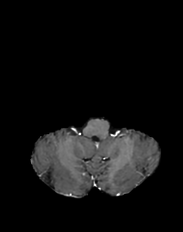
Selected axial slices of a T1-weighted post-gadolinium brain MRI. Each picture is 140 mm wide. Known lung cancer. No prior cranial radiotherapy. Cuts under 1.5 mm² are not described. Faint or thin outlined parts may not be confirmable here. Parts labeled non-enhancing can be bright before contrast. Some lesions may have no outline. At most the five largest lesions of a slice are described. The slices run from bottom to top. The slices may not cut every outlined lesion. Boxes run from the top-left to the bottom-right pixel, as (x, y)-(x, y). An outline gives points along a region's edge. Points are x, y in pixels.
Slice 1: Metastasis in the right medial cerebellum, 3 mm, box (82, 172)-(86, 176).
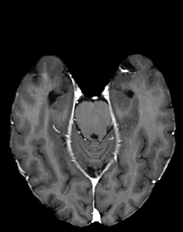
Slice 2: No lesion marked on this slice.
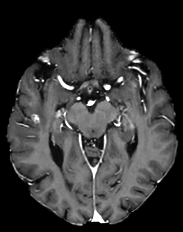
Slice 3: Enhancing lesion in the right temporal lobe, 10 × 7 mm, box (30, 113)-(40, 124).
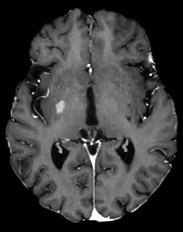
Slice 4: Metastasis in the right deep gray matter, 12 × 8 mm, box (56, 100)-(66, 115).
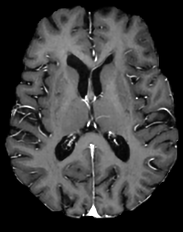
Slice 5: No metastasis recorded here.
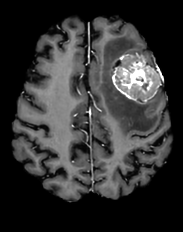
Slice 6: Enhancing lesion in the left frontal lobe, 43 × 38 mm, box (110, 52)-(164, 104).
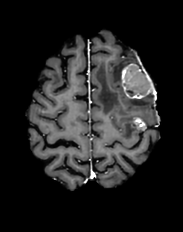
Slice 7: Enhancing lesion in the left frontal lobe, 59 × 24 mm in two parts, parts at box (121, 51)-(157, 107) and box (156, 111)-(161, 124); metastasis in the left frontoparietal region, 13 × 11 mm, box (131, 117)-(147, 131).
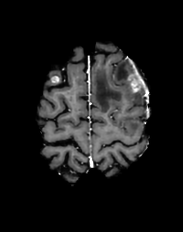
Slice 8: Metastasis in the right frontal lobe, 8 × 7 mm, box (51, 76)-(60, 83); enhancing lesion in the left frontal lobe, 47 × 14 mm in two parts, parts at outline (129, 60) (132, 60) (134, 62) (135, 66) (138, 69) (138, 72) (149, 89) (149, 95) (148, 96) (149, 96) (149, 103) (147, 104) (146, 101) (147, 98) (144, 96) (145, 93) (144, 91) (141, 88) (140, 89) (139, 92) (134, 94) (131, 92) (131, 89) (129, 87) (129, 83) (127, 80) (129, 74) (134, 74) (135, 73) (135, 70) and box (147, 106)-(149, 118).
Findings: Six metastases are outlined on this exam, with a total volume of 34 mL. The largest by volume lies in the left frontal lobe and measures 59 × 24 mm. Supratentorial: five; infratentorial: one.
Impression: Multiple brain metastases.